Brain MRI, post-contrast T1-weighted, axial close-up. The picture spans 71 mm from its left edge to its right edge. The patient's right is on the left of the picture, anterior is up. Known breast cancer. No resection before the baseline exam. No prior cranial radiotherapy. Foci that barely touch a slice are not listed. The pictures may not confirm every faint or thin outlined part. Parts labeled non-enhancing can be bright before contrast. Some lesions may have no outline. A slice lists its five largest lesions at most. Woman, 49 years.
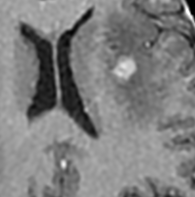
{"lesion 1": "metastasis in the left subinsular region, 9 × 8 mm"}